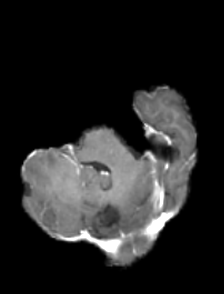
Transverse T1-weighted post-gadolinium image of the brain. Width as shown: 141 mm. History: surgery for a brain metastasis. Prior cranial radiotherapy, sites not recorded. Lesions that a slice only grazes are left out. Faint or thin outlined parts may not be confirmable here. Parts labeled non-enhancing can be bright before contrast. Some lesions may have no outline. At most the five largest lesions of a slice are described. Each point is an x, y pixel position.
There is a surgical cavity in the left cerebellar hemisphere, 15 × 15 mm on this slice. Position: (111, 216). Postoperative cavity in the right cerebellar hemisphere, 12 × 5 mm. Position: (27, 191).